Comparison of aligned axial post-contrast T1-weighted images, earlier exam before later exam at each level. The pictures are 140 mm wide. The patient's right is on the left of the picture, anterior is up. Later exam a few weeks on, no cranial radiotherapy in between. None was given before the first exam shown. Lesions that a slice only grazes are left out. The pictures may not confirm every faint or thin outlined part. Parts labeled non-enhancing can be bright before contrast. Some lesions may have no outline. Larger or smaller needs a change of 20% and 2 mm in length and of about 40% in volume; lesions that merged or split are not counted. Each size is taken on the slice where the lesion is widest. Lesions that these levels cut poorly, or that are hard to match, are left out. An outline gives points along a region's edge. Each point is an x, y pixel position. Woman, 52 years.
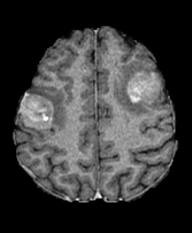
Level 1, earlier: lesion in the right frontoparietal region, 33 mm, outline (25, 93) (38, 94) (53, 103) (52, 126) (44, 130) (25, 127) (18, 114); lesion in the left frontal lobe, 28 mm, outline (137, 72) (155, 72) (161, 78) (160, 95) (151, 105) (142, 102) (134, 104) (129, 99) (128, 82).
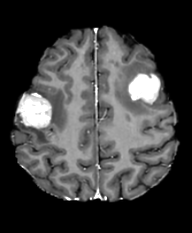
Level 1, later: the lesion in the right frontoparietal region measures 31 mm, previously 33 mm (volume 10 to 9.0 mL), outline (31, 93) (42, 95) (52, 105) (52, 122) (45, 129) (24, 127) (16, 111) (22, 95); the lesion in the left frontal lobe measures 26 mm, previously 28 mm (volume 7.9 to 6.4 mL), outline (138, 74) (155, 74) (161, 80) (157, 101) (151, 105) (130, 98) (128, 85).
{"outlined metastases": "2 earlier, 2 later", "their volume": "18 to 15 mL"}